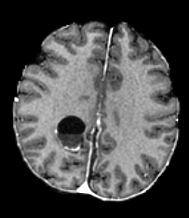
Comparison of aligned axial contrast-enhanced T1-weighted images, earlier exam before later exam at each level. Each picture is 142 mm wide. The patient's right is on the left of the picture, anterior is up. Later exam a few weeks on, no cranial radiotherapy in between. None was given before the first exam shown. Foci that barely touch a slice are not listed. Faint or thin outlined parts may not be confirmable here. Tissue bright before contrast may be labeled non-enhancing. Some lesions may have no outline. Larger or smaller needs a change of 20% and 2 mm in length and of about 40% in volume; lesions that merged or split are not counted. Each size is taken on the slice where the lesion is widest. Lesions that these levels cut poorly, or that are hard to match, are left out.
Level 1, earlier: enhancing tissue at the cavity margin in the right cerebral hemisphere, 25 mm.
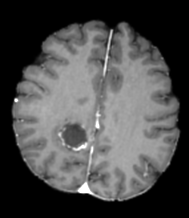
Level 1, later: the enhancement along the surgical cavity in the right cerebral hemisphere has a volume of 3.1 mL, previously 0.94 mL.
Outlined metastases on the whole exam apart from tissue at the site of surgery: none earlier, none now. Their total volume went from 0 to 0 mL.